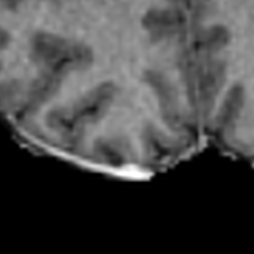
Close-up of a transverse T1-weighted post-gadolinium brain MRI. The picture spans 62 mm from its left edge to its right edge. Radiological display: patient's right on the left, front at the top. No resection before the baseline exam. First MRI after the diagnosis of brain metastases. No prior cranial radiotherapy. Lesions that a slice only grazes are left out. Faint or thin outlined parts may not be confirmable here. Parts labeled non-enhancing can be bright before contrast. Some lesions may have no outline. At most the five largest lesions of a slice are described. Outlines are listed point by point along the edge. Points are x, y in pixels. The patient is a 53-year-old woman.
A plaque-like enhancing deposit, 32 mm long and up to 4 mm thick, lies over the right parieto-occipital region. Position: outline (28, 138) (36, 138) (42, 144) (55, 147) (59, 153) (78, 158) (93, 158) (99, 164) (109, 164) (113, 167) (137, 164) (149, 167) (152, 176) (146, 182) (125, 182) (119, 176) (92, 173) (86, 167) (68, 164) (60, 156) (29, 153) (25, 147) (25, 140).